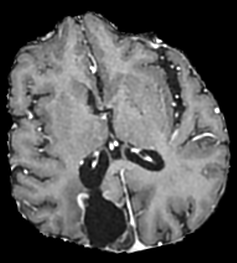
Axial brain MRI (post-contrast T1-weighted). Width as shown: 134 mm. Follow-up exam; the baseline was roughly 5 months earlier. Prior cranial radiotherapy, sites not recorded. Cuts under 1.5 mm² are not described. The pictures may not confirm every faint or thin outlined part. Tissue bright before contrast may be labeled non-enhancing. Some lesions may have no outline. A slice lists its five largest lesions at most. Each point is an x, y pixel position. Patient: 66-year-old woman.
There is a surgical cavity in the right parieto-occipital region, 37 × 27 mm on this slice. Position: (103, 222). There is enhancing tissue at the cavity margin in the right parietal lobe, measuring 20 × 10 mm in two parts. In the picture: parts at (80, 196) and (105, 193).